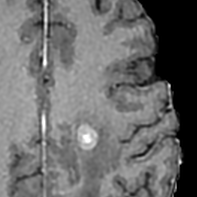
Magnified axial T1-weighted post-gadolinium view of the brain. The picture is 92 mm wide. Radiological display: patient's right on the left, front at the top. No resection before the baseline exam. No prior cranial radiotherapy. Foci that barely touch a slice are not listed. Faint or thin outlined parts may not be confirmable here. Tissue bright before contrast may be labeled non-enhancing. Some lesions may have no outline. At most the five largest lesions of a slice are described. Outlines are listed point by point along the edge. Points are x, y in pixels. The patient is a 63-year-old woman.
Findings: In the left frontoparietal region there is a metastatic lesion, 13 × 11 mm. In the picture: outline 79,126 91,126 96,129 99,134 96,148 92,150 83,150 79,146 76,139.
Impression: Enhancing metastasis in the left frontoparietal region.